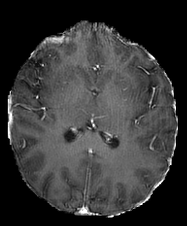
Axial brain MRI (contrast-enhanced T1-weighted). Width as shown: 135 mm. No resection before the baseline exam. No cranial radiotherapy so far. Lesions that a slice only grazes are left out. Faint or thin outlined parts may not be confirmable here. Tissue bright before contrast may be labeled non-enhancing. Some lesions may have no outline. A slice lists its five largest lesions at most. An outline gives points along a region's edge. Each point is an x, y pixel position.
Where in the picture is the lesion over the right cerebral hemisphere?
Outline (10, 94) (12, 94) (11, 97) (14, 104) (13, 109) (14, 110) (13, 112) (14, 126) (11, 129) (12, 130) (11, 133) (12, 144) (10, 145) (10, 140) (8, 138) (8, 122) (9, 121) (8, 99).
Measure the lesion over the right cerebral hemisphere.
About 37 mm long and up to 4 mm thick.